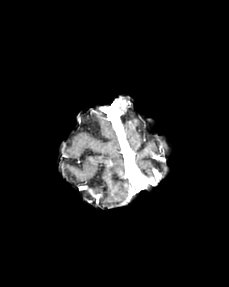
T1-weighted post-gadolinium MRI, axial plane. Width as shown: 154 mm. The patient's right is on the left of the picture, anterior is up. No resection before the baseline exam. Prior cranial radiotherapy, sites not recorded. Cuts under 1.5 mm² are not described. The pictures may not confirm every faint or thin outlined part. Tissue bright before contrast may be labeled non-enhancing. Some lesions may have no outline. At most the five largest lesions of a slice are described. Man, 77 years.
In the right frontoparietal region there is an enhancing lesion, 6 × 5 mm.